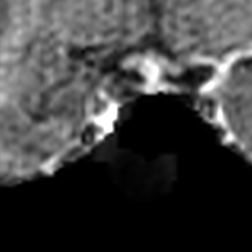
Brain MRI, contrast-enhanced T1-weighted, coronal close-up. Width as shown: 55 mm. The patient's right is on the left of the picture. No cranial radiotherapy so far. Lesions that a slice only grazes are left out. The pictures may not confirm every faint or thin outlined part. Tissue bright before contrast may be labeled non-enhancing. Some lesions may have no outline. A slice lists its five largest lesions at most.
There is a metastasis in the paramedian frontal region, measuring 10 × 8 mm.